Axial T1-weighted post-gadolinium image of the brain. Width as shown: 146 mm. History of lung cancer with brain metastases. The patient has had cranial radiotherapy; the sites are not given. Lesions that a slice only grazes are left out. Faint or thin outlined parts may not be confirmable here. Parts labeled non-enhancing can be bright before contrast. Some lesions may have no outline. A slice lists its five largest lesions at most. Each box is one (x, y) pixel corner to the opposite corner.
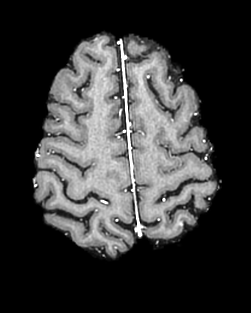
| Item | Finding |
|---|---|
| Lesions on this slice | 2 |
| Lesion 1 | enhancing metastasis in the left parietal lobe, 3 mm; box (179, 222) to (183, 226) |
| Lesion 2 | metastatic lesion in the left frontal lobe, 2 mm; box (189, 113) to (192, 116) |